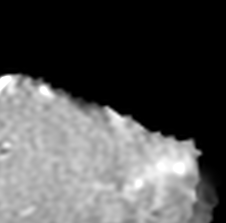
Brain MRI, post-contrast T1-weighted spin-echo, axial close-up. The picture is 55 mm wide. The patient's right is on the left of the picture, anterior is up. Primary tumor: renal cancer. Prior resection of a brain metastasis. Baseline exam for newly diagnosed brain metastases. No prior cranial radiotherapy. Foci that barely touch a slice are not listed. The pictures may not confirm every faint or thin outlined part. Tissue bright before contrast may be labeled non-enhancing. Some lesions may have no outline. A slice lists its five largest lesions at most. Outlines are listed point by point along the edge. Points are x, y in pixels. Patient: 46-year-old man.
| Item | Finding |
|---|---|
| Cavity | in the left cerebellar hemisphere, 22 × 17 mm; outline 143,155 166,161 167,190 178,197 177,222 140,222 124,206 107,217 92,204 92,196 105,186 118,204 115,176 125,158 |
| Lesion 1 | enhancement along the surgical cavity in the left cerebellar hemisphere, 13 mm long and up to 4 mm thick, faint; outline 153,135 160,135 164,139 164,144 173,154 178,169 170,169 161,158 154,155 127,158 126,151 129,147 136,148 143,143 150,143 |